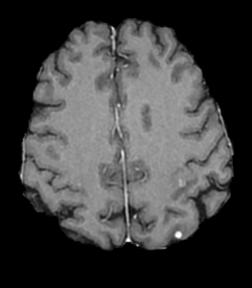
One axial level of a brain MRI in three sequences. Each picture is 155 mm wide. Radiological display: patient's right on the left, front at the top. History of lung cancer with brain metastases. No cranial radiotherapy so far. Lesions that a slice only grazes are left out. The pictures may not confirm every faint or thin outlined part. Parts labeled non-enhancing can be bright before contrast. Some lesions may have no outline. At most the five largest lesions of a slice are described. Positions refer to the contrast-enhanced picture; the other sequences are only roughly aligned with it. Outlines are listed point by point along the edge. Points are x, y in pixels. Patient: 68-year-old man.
Contrast-enhanced T1-weighted image.
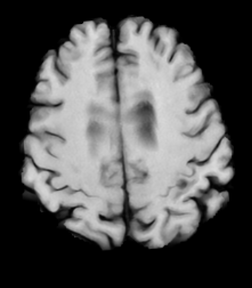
Pre-contrast T1-weighted image.
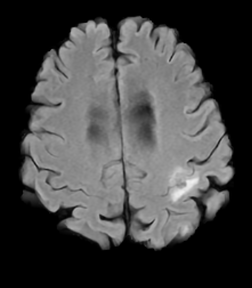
T2 FLAIR image.
Findings: There is an enhancing lesion in the left parietal lobe, measuring 6 × 6 mm. Bright T2/FLAIR signal (edema) of 7 × 5 mm is outlined beside it. Location in the picture: outline (177, 229) (184, 233) (180, 239) (175, 238) (174, 235). A poorly enhancing lesion in the left frontoparietal region measures 7 × 6 mm. Surrounding edema measures 24 × 18 mm on this slice. Position: outline (179, 178) (186, 179) (187, 184) (185, 187) (178, 187).
Impression: Multiple brain metastases.